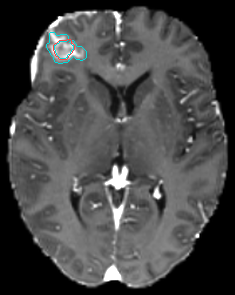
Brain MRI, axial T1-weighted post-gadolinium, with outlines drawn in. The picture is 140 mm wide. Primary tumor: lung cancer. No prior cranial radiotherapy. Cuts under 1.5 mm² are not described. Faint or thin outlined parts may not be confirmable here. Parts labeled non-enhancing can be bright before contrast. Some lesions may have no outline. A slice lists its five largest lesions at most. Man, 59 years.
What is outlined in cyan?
Enhancement along the surgical cavity, 26 mm long and up to 7 mm thick, lies in the right frontal lobe.
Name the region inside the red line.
Postoperative cavity in the right frontal lobe, 13 × 12 mm.